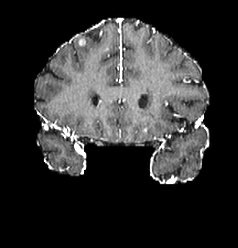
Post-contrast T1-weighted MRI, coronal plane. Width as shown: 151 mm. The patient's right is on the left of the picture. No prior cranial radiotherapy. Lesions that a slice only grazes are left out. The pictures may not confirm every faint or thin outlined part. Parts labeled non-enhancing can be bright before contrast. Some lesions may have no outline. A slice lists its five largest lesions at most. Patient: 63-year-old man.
Findings: Two lesions are outlined on this slice. An enhancing nodule, 6 × 6 mm, lies in the right frontal lobe. A metastasis, 5 mm, lies in the left frontal lobe.
Impression: Multiple brain metastases.